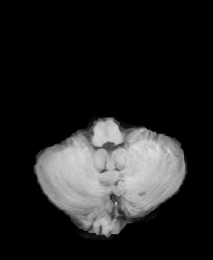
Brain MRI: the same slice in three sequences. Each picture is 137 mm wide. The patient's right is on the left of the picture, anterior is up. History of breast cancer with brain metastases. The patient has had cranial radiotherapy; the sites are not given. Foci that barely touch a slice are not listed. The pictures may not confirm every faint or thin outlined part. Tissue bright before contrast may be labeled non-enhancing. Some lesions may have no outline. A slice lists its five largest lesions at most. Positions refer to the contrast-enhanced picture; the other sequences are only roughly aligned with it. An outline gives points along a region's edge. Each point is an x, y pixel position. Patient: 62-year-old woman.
Unenhanced T1-weighted image.
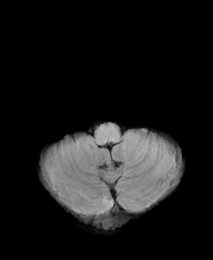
FLAIR image.
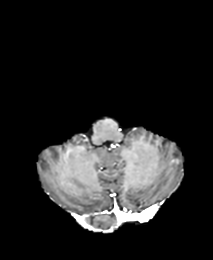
Post-contrast T1-weighted image.
There is an enhancing nodule in the left cerebellar hemisphere, measuring 5 × 2 mm. No surrounding edema is seen on this slice. Position: outline 172,159 174,160 175,159 178,159 179,161 178,162 171,162 172,160.